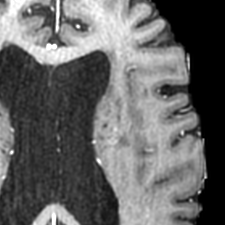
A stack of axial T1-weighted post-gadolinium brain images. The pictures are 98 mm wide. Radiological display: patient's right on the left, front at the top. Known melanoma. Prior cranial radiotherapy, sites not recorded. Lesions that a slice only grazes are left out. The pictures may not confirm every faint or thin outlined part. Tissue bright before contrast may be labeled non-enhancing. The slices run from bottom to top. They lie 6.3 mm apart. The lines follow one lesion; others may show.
Slice 1: the lesion has no outline here.
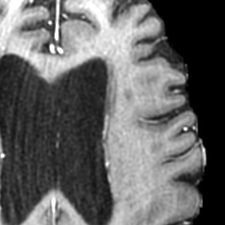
Slice 2: 4 mm.
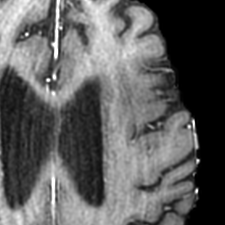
Slice 3: 20 mm from end to end in two parts.
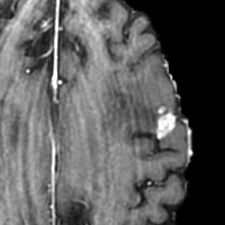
Slice 4: 46 mm from end to end in three parts.
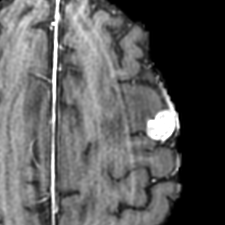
Slice 5: 44 mm from end to end in two parts.
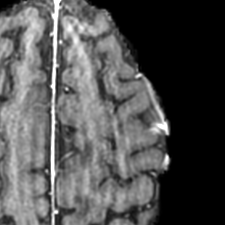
Slice 6: 40 mm from end to end in two parts.
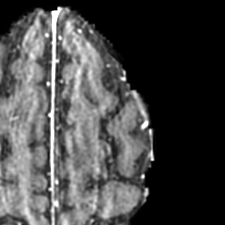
Slice 7: 15 mm long and up to 3 mm thick.
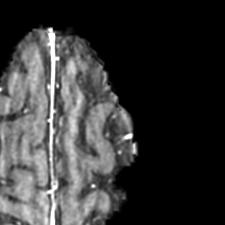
Slice 8: the lesion has no outline here.
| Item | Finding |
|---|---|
| Lesion | sheet-like enhancing lesion over the left frontal region |
| Size | 46 mm in the axial plane and 38 mm in height, 3.0 mL |